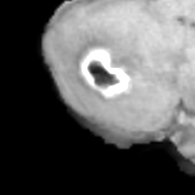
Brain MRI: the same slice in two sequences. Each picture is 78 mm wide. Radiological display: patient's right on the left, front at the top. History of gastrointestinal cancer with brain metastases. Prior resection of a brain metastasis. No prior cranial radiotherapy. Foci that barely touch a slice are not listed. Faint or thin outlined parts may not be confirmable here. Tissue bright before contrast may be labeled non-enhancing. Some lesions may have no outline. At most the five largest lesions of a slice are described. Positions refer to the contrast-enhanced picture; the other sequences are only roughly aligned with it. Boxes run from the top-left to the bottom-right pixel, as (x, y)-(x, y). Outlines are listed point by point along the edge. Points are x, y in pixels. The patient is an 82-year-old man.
Pre-contrast T1-weighted image.
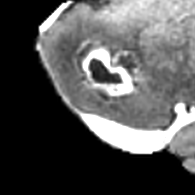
T1-weighted post-gadolinium image.
- Postoperative cavity in the right cerebellar hemisphere, 27 × 21 mm. Position: box (80, 43)-(136, 98).
- Enhancement along the surgical cavity in the right cerebellar hemisphere measures 30 × 11 mm in three parts. In the picture: parts at outline (87, 39) (101, 40) (101, 44) (100, 45) (90, 44) (87, 49) (84, 49) (80, 54) (76, 54) (75, 51) (80, 47) (82, 41) and box (112, 50)-(136, 63) and box (129, 68)-(145, 81).